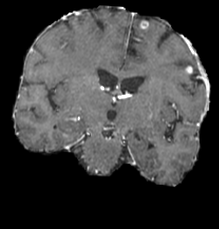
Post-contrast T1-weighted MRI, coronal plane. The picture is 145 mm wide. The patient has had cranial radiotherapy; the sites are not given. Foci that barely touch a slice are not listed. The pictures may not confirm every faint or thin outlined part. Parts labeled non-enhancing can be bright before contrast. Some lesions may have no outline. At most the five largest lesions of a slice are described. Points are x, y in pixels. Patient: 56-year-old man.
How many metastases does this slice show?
Two: 8 × 8 mm in the left frontal lobe and 6 × 6 mm in the left frontal lobe.
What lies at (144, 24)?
An enhancing lesion, 8 × 8 mm, lies in the left frontal lobe. A non-enhancing core lies within it.